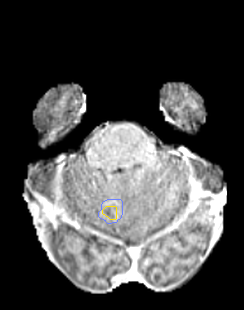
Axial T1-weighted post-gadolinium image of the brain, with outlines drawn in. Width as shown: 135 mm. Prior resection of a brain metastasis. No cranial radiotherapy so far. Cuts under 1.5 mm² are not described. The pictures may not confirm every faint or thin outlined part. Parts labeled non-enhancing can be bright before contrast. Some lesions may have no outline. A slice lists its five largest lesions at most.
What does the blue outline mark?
There is a lesion in the right cerebellar hemisphere, measuring 15 × 13 mm.
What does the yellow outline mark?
The non-enhancing core, 9 × 7 mm.